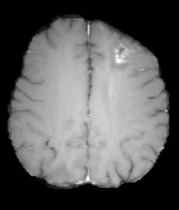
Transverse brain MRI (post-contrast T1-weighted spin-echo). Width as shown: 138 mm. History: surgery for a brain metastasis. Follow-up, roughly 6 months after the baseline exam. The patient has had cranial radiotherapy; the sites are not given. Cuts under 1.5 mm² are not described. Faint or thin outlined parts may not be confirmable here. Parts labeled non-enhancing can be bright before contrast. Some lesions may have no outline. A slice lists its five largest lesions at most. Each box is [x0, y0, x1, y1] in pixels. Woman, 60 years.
- A resection cavity of 15 × 11 mm lies in the left frontal lobe. Position: box [116, 47, 131, 65].
- There is enhancing tissue at the cavity margin in the left frontal lobe, measuring 10 × 9 mm. In the picture: box [115, 52, 125, 63].